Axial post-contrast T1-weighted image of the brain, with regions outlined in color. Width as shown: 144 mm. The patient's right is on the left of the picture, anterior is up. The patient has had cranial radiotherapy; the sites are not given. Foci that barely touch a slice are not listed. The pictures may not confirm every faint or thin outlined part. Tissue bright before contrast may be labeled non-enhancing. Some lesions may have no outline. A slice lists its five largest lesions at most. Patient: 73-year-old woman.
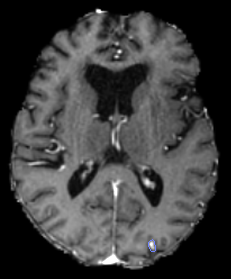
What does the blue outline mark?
A metastasis in the left parieto-occipital region measures 7 × 4 mm.